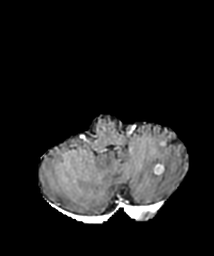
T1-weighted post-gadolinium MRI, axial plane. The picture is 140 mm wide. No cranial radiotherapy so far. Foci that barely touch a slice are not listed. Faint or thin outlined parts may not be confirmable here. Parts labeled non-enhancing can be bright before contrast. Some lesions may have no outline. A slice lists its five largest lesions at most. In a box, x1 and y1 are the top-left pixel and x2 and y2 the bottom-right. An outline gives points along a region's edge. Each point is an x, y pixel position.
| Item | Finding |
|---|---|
| Lesion 1 | lesion in the right cerebellar hemisphere, 3 mm, faint; box x1=73 y1=179 x2=77 y2=184 |
| Lesion 2 | faint lesion near the tentorium on the left, 5 × 4 mm; outline 138,214 141,214 143,216 143,220 142,221 138,221 137,219 137,215 |
| Lesion 3 | enhancing lesion in the left cerebellar hemisphere, 9 × 8 mm; outline 157,163 164,164 165,166 165,172 163,175 154,174 154,165 |
| Lesion 4 | enhancing lesion in the left cerebellar hemisphere, 5 × 4 mm; outline 161,141 166,141 167,145 166,146 160,146 159,143 |